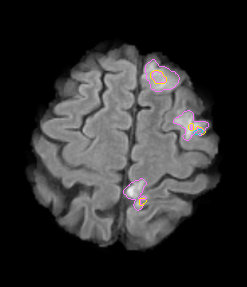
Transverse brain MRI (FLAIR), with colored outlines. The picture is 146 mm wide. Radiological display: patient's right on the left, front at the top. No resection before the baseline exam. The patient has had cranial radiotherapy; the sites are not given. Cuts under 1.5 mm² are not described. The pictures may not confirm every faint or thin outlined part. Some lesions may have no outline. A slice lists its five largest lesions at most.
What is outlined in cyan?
The part labeled non-enhancing, 5 mm.
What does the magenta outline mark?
FLAIR-bright signal (edema or treatment change), covering 4.5 cm² of this slice.
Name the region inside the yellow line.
A metastasis in the left frontoparietal region measures 4 mm. In the left frontal lobe there is a metastasis, 10 × 8 mm. A lesion, 4 mm, lies in the left frontal lobe. A lesion in the left frontal lobe measures 6 × 4 mm.